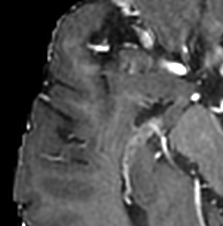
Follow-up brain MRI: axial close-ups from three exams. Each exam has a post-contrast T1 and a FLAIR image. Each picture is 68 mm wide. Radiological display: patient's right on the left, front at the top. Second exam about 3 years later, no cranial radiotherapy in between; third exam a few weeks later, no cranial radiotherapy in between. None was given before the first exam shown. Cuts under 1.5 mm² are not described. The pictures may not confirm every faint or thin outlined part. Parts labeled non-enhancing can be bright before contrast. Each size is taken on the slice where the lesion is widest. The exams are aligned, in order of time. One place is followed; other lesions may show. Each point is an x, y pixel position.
First exam: no lesion outlined at this place.
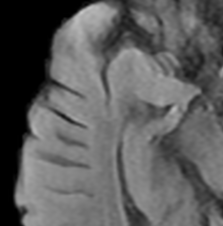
First exam, FLAIR image.
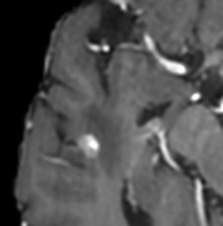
Second exam: 9 × 8 mm, 0.25 mL, (87, 144).
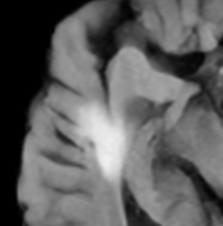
Second exam, FLAIR: edema 24 × 16 mm at this level, 2.4 mL in all.
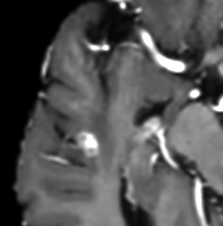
Third exam: 10 × 7 mm, 0.30 mL, (90, 144).
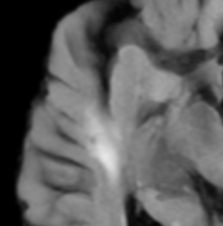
Third exam, FLAIR: edema 23 × 10 mm at this level, 1.3 mL in all.
- A metastasis in the right temporal lobe is followed.
- On the second exam, it is new, measuring 9 mm.
- On the third exam, it measures 10 mm against 9 mm before (volume 0.25 to 0.30 mL).